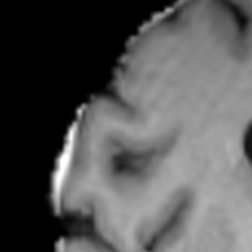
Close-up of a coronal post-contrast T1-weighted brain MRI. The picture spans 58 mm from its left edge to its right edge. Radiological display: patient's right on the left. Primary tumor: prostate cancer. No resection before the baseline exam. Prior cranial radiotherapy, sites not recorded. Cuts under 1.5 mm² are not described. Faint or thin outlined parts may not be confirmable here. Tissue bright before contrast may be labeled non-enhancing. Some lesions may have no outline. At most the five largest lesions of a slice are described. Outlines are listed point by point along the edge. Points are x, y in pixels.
{"lesion 1": "sheet-like enhancing lesion over the right frontoparietal region, 18 mm long and up to 4 mm thick; outline (71, 128) (76, 130) (76, 157) (70, 164) (70, 181) (57, 200) (60, 207) (55, 207) (51, 199) (54, 166) (60, 162) (63, 139)", "lesion 2": "sheet-like enhancing lesion over the right frontal region, 14 mm long and up to 2 mm thick in the part shown, faint; outline (176, 0) (186, 0) (186, 4) (182, 8) (170, 12) (167, 20) (149, 24) (146, 28) (145, 39) (136, 38) (144, 21) (150, 20) (157, 11) (162, 11)"}